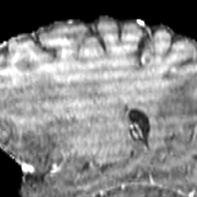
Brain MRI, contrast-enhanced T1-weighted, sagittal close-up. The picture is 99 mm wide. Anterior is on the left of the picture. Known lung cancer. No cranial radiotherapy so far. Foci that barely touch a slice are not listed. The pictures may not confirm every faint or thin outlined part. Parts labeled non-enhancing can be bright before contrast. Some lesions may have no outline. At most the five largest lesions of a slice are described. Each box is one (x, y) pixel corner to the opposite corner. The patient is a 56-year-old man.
{"lesion 1": "enhancing lesion in the right frontoparietal region, 6 × 6 mm, rim-enhancing; box (142, 53) to (153, 65)", "lesion 2": "lesion in the right parietal lobe, 4 mm, faint; box (171, 67) to (177, 74)"}